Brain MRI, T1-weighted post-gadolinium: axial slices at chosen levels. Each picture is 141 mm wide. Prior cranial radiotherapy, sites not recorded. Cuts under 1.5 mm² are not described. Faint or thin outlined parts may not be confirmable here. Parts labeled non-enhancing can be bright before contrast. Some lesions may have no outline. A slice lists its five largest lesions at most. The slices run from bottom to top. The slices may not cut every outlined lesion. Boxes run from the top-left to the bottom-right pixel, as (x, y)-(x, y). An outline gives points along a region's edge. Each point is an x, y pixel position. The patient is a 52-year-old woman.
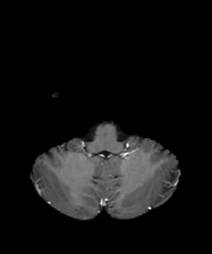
Slice 1: No metastasis recorded here.
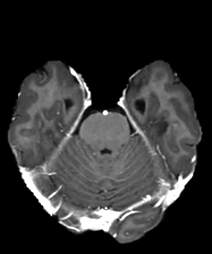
Slice 2: No lesion marked on this slice.
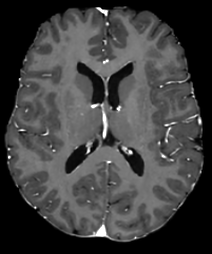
Slice 3: No metastasis recorded here.
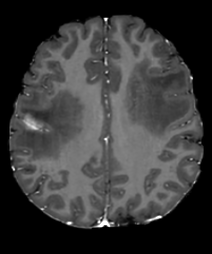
Slice 4: Enhancing mass in the right frontoparietal region, 16 × 11 mm, box (22, 112)-(43, 132).
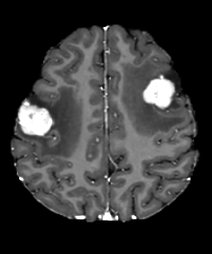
Slice 5: Enhancing metastasis in the right frontoparietal region, 28 × 22 mm, box (18, 100)-(53, 136); enhancing metastasis in the left frontal lobe, 24 × 21 mm, box (142, 76)-(175, 109).
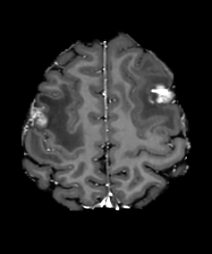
Slice 6: Metastasis in the right frontoparietal region, 14 × 9 mm, box (32, 109)-(49, 127); enhancing lesion in the left frontal lobe, 17 × 14 mm, box (150, 84)-(174, 104).
{"metastases": "2, total 9.8 mL", "largest by volume": "28 × 22 mm in the right frontoparietal region"}